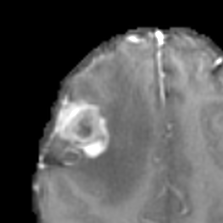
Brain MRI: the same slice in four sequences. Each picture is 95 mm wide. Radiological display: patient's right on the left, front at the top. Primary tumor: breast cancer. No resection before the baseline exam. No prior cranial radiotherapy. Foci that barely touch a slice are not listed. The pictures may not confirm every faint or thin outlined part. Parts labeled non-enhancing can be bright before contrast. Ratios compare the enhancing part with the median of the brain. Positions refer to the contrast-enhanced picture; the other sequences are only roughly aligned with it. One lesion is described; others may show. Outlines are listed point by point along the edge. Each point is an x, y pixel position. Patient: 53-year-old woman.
Post-contrast T1-weighted image.
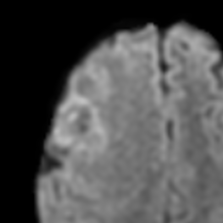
Diffusion-weighted image.
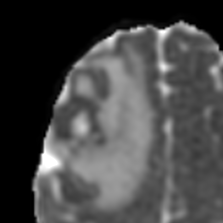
ADC map.
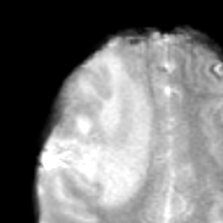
Susceptibility-weighted image.
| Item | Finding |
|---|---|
| Lesion | metastasis in the right frontal lobe, 29 × 23 mm, non-enhancing center; outline (66, 99) (97, 104) (105, 117) (109, 147) (98, 158) (88, 158) (54, 135) (55, 116) |
| ADC | ratio 1.2 |
| Susceptibility | no marked signal loss |